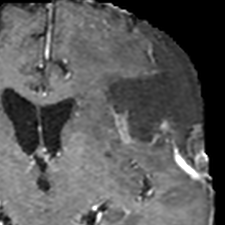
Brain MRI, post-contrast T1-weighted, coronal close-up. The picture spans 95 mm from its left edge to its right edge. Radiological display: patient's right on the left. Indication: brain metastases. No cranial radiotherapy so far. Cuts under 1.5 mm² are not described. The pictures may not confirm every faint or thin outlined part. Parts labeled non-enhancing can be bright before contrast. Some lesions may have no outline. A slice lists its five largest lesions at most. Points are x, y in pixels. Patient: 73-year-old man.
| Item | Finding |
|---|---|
| Cavity | in the left fronto-insular region, 34 × 29 mm; (138, 108) |